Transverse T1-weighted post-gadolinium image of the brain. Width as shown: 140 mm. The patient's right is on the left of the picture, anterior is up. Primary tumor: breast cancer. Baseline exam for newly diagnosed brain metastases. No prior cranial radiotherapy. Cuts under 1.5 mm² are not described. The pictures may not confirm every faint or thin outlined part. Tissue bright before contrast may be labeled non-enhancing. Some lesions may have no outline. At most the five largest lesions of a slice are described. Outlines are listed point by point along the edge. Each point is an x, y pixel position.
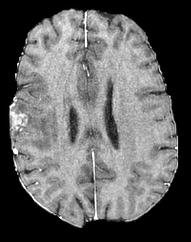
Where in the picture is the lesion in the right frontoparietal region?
Outline 25,116 28,119 26,126 24,127 20,127 18,128 21,120 24,120 25,119.
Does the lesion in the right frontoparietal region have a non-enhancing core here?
No non-enhancing core is outlined in it.
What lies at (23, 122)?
Enhancement along the surgical cavity, 10 × 5 mm, lies in the right frontoparietal region.